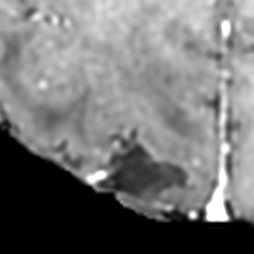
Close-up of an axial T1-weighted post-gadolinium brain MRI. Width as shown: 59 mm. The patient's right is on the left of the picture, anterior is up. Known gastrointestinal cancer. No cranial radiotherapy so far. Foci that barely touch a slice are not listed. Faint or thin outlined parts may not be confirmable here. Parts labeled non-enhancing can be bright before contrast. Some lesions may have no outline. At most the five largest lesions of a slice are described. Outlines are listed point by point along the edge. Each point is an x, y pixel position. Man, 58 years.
Postoperative cavity in the right frontoparietal region, 21 × 15 mm. Position: outline (132, 132) (138, 134) (138, 144) (155, 161) (170, 162) (182, 168) (186, 172) (185, 183) (163, 192) (144, 192) (137, 197) (126, 191) (103, 192) (99, 180) (116, 171) (108, 147) (114, 138) (129, 137). In the right frontoparietal region there is enhancing tissue at the cavity margin, 6 × 2 mm. It is faint on this slice. Location in the picture: outline (144, 142) (147, 142) (156, 151) (161, 153) (162, 160) (160, 162) (153, 161) (152, 155) (147, 152).